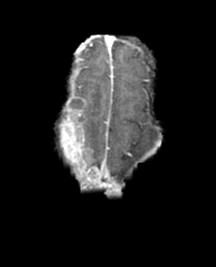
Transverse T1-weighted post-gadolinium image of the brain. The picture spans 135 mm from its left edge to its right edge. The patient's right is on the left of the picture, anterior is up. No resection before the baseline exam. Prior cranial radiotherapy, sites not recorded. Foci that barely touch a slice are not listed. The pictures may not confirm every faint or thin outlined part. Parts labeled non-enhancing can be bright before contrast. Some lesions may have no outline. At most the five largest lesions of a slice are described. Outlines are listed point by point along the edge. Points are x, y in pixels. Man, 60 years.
There is a thin, surface-based enhancing metastasis over the right cerebral hemisphere, measuring 95 mm from end to end in two parts. It has a part labeled non-enhancing. In the picture: parts at outline 77,58 84,59 80,63 82,70 76,79 75,95 81,96 87,102 80,121 85,131 85,145 94,150 92,156 94,163 90,167 94,166 94,171 99,176 97,188 94,186 92,189 83,190 76,179 73,167 64,156 59,136 61,132 58,131 58,120 67,102 67,96 70,95 67,88 76,68 and outline 90,38 90,42 86,46 85,49 84,50 83,50 81,53 79,53 78,52 78,53 78,55 77,55 76,56 76,57 75,56 74,54 76,52 76,50 80,46 81,43 84,43 85,42 85,41.